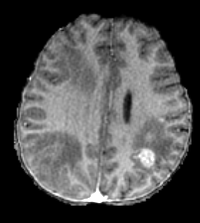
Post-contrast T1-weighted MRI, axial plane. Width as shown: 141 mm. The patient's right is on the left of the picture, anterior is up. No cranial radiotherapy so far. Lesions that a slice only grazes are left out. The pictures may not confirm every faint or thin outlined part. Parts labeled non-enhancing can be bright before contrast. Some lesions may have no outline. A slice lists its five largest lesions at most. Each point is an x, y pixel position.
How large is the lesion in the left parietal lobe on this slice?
About 15 × 13 mm.
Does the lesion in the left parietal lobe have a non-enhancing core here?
No non-enhancing core is outlined in it.